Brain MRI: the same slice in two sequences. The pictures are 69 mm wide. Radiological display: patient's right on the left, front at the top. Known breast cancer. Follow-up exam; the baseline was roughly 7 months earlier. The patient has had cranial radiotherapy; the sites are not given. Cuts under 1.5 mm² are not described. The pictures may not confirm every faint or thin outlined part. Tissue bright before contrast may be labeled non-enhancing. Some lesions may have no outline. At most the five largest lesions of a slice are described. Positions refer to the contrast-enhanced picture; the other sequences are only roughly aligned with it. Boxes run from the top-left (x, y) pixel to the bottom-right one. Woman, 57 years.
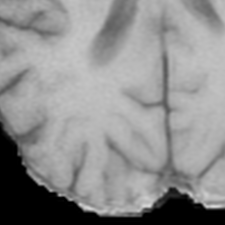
Unenhanced T1-weighted image.
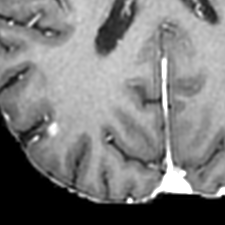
Post-contrast T1-weighted image.
- A metastasis in the right temporoparietal region measures 2 mm in the part shown. In the picture: box (0, 29) to (6, 36).
- There is an enhancing metastasis in the right parieto-occipital region, measuring 5 × 4 mm. Position: box (47, 122) to (58, 137).
- A lesion, 2 mm, lies in the right cerebral hemisphere. It barely stands out from the surrounding brain here. In the picture: box (67, 15) to (74, 21).